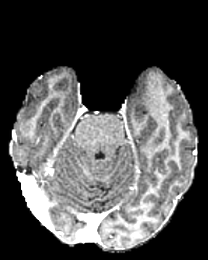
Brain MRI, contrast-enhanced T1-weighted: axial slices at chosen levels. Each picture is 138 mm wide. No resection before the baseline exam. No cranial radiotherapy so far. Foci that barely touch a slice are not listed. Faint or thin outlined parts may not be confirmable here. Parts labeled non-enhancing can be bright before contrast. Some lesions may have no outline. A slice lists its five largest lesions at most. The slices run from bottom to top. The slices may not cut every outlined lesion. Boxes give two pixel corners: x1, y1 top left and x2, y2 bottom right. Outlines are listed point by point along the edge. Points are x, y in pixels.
Slice 1: No metastasis recorded here.
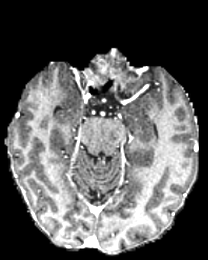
Slice 2: Faint lesion in the left temporo-occipital region, 2 mm, box x1=137 y1=199 x2=140 y2=202.
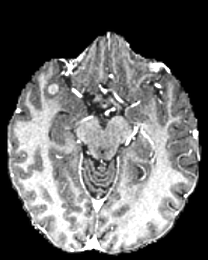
Slice 3: Enhancing metastasis in the right temporo-insular region, 8 × 7 mm, box x1=48 y1=84 x2=59 y2=95.
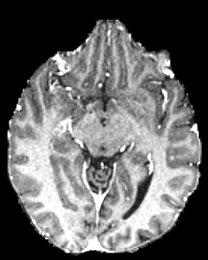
Slice 4: Enhancing lesion in the right temporo-insular region, 6 × 4 mm, box x1=49 y1=86 x2=56 y2=94; enhancing metastasis in the left temporal lobe, 5 mm, box x1=168 y1=155 x2=175 y2=161.
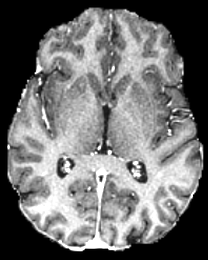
Slice 5: Metastasis at the surface of the left frontal lobe, 4 mm, box x1=178 y1=63 x2=184 y2=67.
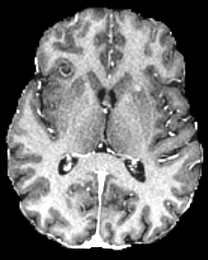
Slice 6: Metastasis in the left deep gray matter, 6 × 5 mm, box x1=134 y1=84 x2=141 y2=92; enhancing nodule in the left fronto-insular region, 3 mm, box x1=154 y1=74 x2=158 y2=77.
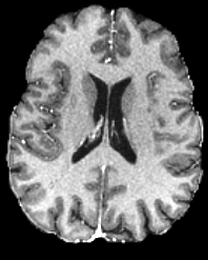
Slice 7: Enhancing lesion in the left fronto-insular region, 2 mm, box x1=155 y1=84 x2=158 y2=87.
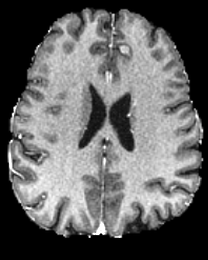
Slice 8: Enhancing nodule in the left frontal lobe, 9 × 7 mm, box x1=119 y1=45 x2=129 y2=55.
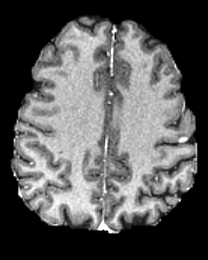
Slice 9: Enhancing lesion in the right frontal lobe, 4 mm, box x1=34 y1=94 x2=38 y2=98; enhancing nodule in the left frontoparietal region, 7 × 4 mm, box x1=178 y1=137 x2=188 y2=143; metastasis in the left parietal region, 2 mm, box x1=191 y1=168 x2=194 y2=171.
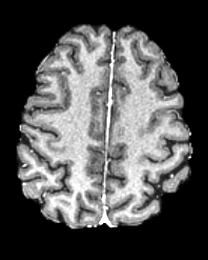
Slice 10: Enhancing metastasis in the right frontal lobe, 2 mm, box x1=62 y1=72 x2=65 y2=74.
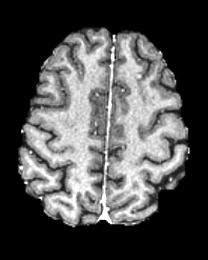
Slice 11: Lesion in the left frontal lobe, 4 mm, box x1=137 y1=74 x2=141 y2=78.
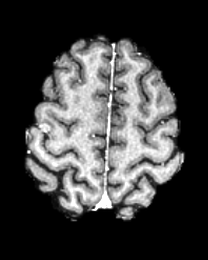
Slice 12: Metastasis in the right frontal lobe, 9 × 7 mm, box x1=39 y1=123 x2=52 y2=133.
Number of metastases: 14; total tumor volume 0.88 mL. The largest by volume lies in the left frontal lobe and measures 9 × 7 mm.